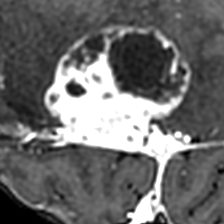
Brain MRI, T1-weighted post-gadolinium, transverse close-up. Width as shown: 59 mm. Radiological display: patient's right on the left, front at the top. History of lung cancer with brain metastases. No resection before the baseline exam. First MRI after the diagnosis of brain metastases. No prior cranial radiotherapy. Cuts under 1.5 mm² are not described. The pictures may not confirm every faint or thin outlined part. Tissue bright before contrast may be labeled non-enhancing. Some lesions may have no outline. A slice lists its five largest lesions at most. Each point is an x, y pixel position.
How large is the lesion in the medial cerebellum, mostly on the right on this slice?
About 40 × 33 mm.
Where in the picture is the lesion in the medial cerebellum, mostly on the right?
(108, 87).